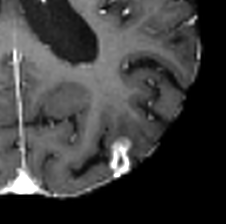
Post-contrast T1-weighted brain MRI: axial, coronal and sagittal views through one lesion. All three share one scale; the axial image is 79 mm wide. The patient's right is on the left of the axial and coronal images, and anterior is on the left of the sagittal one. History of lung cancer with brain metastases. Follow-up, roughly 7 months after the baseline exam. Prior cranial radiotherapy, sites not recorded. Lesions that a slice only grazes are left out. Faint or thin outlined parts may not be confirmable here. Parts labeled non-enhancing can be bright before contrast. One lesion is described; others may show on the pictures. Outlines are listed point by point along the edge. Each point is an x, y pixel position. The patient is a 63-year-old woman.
Axial: 15 × 9 mm, outline (117, 136) (127, 136) (133, 143) (128, 153) (130, 156) (128, 174) (116, 177) (110, 174) (108, 164) (110, 145).
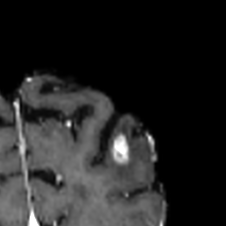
Coronal: 12 × 8 mm, outline (121, 131) (126, 135) (130, 146) (130, 164) (128, 165) (118, 165) (110, 158) (110, 143) (114, 140) (116, 133).
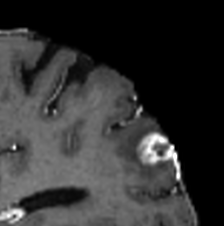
Sagittal: 15 × 13 mm, outline (149, 130) (156, 130) (169, 138) (177, 155) (174, 160) (154, 165) (140, 162) (136, 157) (136, 145).
Findings: There is a metastatic lesion in the left parieto-occipital region. It measures 15 × 9 mm in the axial plane and 12 mm in total height, with a volume of 0.65 mL. About 6% of the lesion does not enhance.